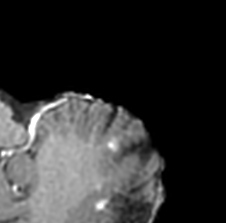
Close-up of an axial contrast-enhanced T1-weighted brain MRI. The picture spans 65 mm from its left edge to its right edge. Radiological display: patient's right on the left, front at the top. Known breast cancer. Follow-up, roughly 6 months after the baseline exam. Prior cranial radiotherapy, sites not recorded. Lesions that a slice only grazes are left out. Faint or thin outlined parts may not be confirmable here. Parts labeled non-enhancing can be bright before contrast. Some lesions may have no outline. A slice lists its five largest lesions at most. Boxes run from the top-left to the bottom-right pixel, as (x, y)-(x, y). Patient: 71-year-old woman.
- An enhancing nodule, 5 mm, lies in the left cerebellar hemisphere. Position: box (94, 198)-(108, 210).
- There is an enhancing metastasis in the left cerebellar hemisphere, measuring 4 mm. Position: box (106, 137)-(118, 152).